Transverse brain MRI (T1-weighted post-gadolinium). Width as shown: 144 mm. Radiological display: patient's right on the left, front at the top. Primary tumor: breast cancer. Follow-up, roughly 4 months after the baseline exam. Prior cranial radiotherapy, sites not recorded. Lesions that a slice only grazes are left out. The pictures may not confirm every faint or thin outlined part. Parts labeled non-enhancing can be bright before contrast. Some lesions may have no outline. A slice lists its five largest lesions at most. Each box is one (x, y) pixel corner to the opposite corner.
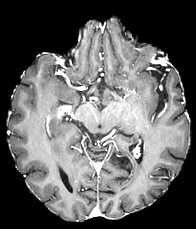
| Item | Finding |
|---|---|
| Lesion 1 | faint lesion in the left occipital lobe, 2 mm; box (119, 200) to (121, 203) |